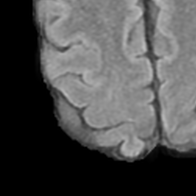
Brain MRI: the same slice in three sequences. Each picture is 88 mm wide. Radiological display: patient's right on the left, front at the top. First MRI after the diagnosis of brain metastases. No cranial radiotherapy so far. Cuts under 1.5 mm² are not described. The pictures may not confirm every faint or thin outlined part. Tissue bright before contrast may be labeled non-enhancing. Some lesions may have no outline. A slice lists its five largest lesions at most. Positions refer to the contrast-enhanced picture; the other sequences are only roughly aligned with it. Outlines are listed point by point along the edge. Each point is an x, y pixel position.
FLAIR image.
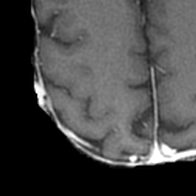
Contrast-enhanced T1-weighted image.
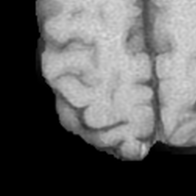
Unenhanced T1-weighted image.
Over the right parietal region there is a sheet-like enhancing lesion, 20 mm long and up to 5 mm thick. Location in the picture: outline (38, 66) (45, 91) (50, 96) (53, 109) (47, 105) (42, 109) (39, 106) (37, 94) (34, 91) (34, 83) (39, 81) (39, 75) (36, 70).